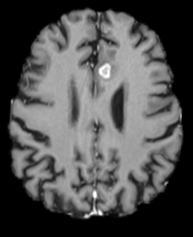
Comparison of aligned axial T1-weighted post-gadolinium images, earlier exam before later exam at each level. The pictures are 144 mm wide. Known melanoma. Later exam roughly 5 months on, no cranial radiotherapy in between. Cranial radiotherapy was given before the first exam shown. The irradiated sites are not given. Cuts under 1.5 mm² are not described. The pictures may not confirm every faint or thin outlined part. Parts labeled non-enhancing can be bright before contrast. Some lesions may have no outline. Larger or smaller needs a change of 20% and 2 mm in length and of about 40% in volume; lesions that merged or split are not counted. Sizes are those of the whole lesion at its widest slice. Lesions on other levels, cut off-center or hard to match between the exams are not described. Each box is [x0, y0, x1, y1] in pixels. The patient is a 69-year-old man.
Level 1, earlier: lesion in the paramedian frontal region, 2 mm, faint, box [104, 31, 107, 33].
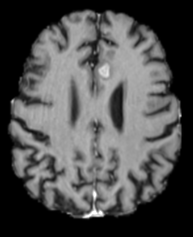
Level 1, later: the lesion in the paramedian frontal region measures 2 mm against 2 mm before (volume 0.005 to 0.004 mL), box [104, 31, 106, 33].
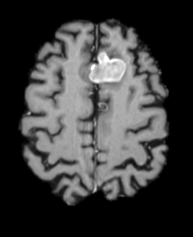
Level 2, earlier: lesion in the left frontal lobe, 31 mm.
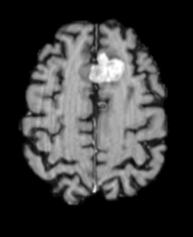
Level 2, later: the lesion in the left frontal lobe measures about the same, 31 mm.
Outlined metastases on the whole exam: two earlier, two now. Their volume is 7.4 mL, previously 8.3 mL. Among the lesions described: one stable.